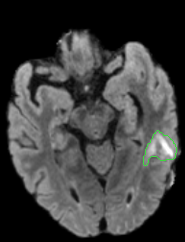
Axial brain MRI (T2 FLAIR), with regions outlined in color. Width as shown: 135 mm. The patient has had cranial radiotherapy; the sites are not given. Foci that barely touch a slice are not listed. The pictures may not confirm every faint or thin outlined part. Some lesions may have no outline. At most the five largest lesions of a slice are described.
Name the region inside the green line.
Edema, covering 3.3 cm² of this slice.